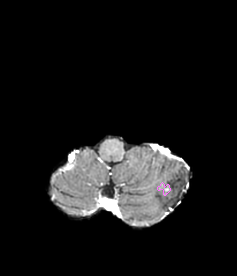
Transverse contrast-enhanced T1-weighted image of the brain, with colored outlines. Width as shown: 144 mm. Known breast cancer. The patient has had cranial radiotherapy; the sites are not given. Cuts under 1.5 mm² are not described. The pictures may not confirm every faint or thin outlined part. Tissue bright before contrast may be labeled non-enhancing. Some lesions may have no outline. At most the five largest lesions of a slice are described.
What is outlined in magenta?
An enhancing lesion, 8 × 7 mm, lies in the left cerebellar hemisphere.